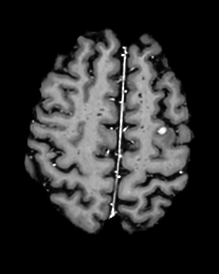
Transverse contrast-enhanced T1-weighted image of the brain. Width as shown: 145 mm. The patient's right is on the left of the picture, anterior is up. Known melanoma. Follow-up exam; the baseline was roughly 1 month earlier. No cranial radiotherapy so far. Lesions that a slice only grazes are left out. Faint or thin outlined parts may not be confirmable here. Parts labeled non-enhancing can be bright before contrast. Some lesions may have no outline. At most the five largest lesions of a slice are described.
- There is an enhancing nodule in the left frontal lobe, measuring 7 × 5 mm.